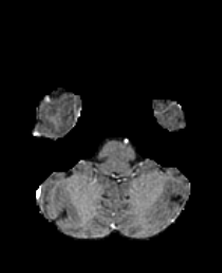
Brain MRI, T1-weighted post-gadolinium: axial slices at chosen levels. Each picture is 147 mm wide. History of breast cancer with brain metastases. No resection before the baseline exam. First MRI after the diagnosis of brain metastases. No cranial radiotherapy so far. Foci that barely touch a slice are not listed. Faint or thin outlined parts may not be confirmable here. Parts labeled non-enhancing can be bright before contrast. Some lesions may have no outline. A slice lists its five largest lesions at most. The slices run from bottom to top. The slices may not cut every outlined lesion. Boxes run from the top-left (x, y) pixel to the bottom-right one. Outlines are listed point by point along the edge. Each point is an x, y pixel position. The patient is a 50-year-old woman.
Slice 1: No metastasis is outlined at this level.
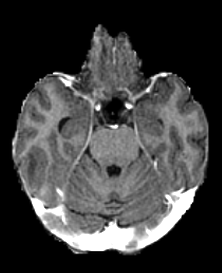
Slice 2: No metastasis is outlined at this level.
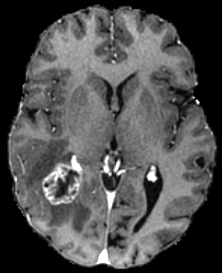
Slice 3: Centrally non-enhancing metastasis in the right cerebral hemisphere, 32 × 27 mm, (61, 186).
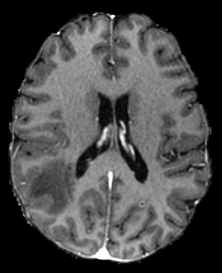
Slice 4: Faint lesion in the left parietal lobe, 5 × 5 mm, (142, 203).
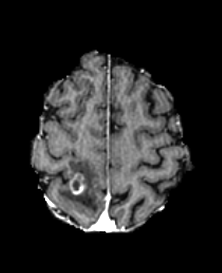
Slice 5: Ring-enhancing lesion in the right frontoparietal region, 14 × 12 mm, (77, 186).
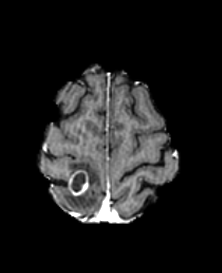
Slice 6: Centrally non-enhancing metastasis in the right frontoparietal region, 19 × 16 mm, (78, 184).
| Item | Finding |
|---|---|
| Metastases | 3, total 12 mL |
| Largest by volume | 32 × 27 mm in the right cerebral hemisphere |